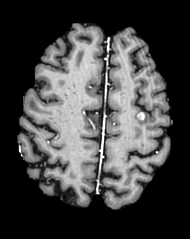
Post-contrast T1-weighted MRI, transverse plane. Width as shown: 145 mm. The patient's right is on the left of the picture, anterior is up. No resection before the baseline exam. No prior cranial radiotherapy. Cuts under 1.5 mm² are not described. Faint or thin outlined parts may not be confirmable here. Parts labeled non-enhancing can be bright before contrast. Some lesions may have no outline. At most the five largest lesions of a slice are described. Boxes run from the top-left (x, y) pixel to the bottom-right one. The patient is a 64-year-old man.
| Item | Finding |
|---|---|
| Lesion 1 | enhancing metastasis in the left frontal lobe, 7 × 7 mm; box (137, 112) to (145, 121) |